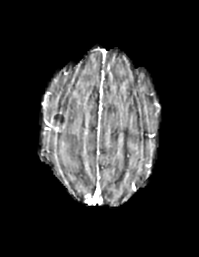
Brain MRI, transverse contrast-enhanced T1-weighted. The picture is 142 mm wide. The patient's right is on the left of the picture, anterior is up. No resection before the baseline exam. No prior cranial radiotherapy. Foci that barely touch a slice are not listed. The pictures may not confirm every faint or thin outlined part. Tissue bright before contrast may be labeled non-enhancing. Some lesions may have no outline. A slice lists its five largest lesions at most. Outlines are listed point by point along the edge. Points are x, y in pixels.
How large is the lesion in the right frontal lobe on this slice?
About 15 × 13 mm.
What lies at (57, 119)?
In the right frontal lobe there is a ring-enhancing lesion, 15 × 13 mm. It is ring-enhancing.
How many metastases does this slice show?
One: 15 × 13 mm in the right frontal lobe.